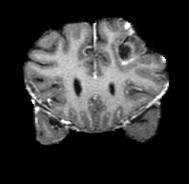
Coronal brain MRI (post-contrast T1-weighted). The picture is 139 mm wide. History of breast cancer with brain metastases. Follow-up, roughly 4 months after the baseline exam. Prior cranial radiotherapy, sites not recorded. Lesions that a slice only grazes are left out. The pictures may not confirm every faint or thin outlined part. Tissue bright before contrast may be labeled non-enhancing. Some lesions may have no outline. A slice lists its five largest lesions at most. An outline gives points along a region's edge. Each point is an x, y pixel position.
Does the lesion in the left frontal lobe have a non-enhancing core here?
No non-enhancing core is outlined in it.
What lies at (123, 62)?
In the left frontal lobe there is enhancing tissue at the cavity margin, 12 mm long and up to 4 mm thick.